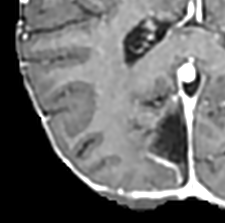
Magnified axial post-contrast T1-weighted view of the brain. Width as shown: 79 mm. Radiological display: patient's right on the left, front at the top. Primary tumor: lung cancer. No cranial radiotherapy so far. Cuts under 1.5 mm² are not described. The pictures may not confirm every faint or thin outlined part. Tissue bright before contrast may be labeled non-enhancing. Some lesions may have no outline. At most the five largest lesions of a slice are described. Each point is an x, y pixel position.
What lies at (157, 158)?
In the right parieto-occipital region there is enhancement along the surgical cavity, 31 × 12 mm in three parts.